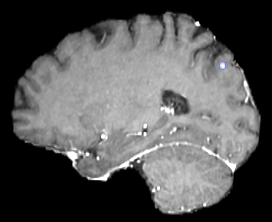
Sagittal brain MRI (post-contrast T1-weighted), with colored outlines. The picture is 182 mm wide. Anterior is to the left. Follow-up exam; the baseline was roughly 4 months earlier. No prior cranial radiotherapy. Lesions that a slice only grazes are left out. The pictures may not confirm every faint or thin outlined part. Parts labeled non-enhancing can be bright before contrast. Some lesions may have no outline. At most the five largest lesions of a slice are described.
Blue: tumor.
There is an enhancing nodule in the left parieto-occipital region, measuring 5 × 4 mm.